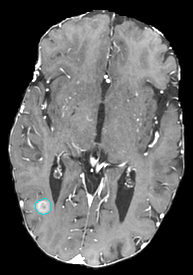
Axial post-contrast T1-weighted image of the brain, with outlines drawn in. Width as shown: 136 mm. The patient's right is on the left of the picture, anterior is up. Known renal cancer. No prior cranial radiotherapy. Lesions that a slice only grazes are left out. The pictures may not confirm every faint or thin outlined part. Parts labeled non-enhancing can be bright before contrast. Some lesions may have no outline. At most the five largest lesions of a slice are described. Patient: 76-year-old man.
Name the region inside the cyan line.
In the right temporo-occipital region there is an enhancing nodule, 11 × 11 mm.